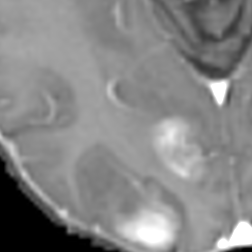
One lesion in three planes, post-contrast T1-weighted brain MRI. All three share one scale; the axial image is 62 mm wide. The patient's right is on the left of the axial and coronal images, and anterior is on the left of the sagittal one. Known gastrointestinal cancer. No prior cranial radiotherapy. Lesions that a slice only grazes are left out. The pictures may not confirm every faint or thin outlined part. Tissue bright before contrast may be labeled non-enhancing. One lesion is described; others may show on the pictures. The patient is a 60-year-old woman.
Axial: 18 × 13 mm.
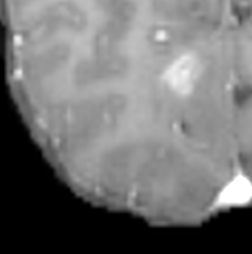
Coronal: 15 × 10 mm.
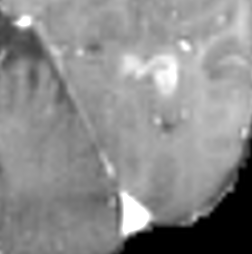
Sagittal: 18 × 15 mm.
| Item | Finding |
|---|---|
| Lesion | metastatic lesion in the right parieto-occipital region |
| Size | 18 × 13 mm axial, 14 mm high, 1.4 mL |
| Part labeled non-enhancing | 70% |